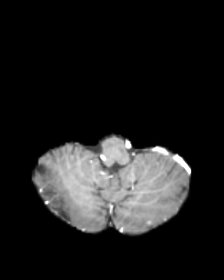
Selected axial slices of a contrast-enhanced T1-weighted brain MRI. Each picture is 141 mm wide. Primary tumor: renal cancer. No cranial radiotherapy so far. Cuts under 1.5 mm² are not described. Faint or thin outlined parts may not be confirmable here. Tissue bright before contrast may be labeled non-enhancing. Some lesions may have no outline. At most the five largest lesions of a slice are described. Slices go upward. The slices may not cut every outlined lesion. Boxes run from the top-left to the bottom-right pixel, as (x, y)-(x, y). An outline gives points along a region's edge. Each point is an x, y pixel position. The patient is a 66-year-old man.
Slice 1: Metastasis in the left cerebellar hemisphere, 4 mm, (149, 222).
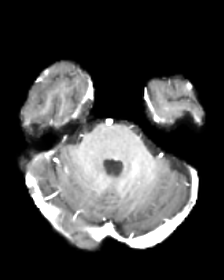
Slice 2: Enhancing lesion in the right posterior fossa, 7 × 4 mm, (65, 168).
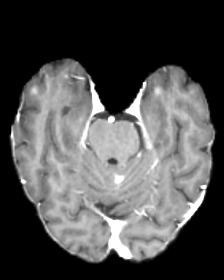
Slice 3: Enhancing lesion in the right temporal lobe, 6 × 5 mm, (33, 91); enhancing metastasis in the cerebellum near the midline, 8 × 6 mm, (117, 178).
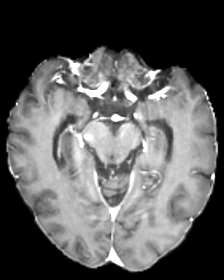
Slice 4: Enhancing lesion in the right cerebral hemisphere, 7 × 5 mm, (86, 136).
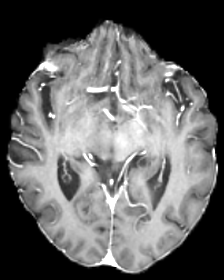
Slice 5: Metastasis in the left cerebral hemisphere, 8 × 5 mm, (127, 110).
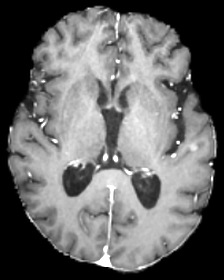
Slice 6: Enhancing metastasis in the left temporal lobe, 6 × 5 mm, (193, 147).
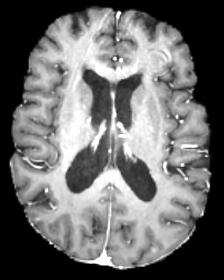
Slice 7: Metastasis in the right parieto-occipital region, 3 mm, (38, 218); enhancing lesion in the left parieto-occipital region, 5 mm, (152, 249).
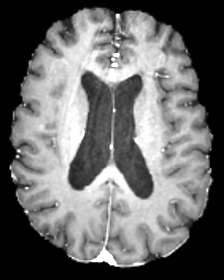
Slice 8: Lesion in the right frontoparietal region, 3 mm, (40, 126).
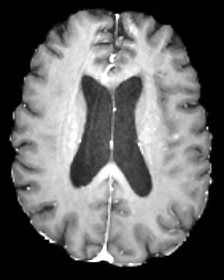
Slice 9: Enhancing metastasis in the left frontal lobe, 7 × 5 mm, (132, 30); metastasis in the left frontoparietal region, 5 mm, (175, 135).
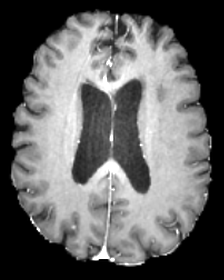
Slice 10: Metastasis in the right parieto-occipital region, 4 mm, (73, 227).
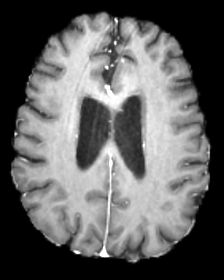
Slice 11: Enhancing metastasis in the paramedian frontal region, 3 mm, (122, 60).
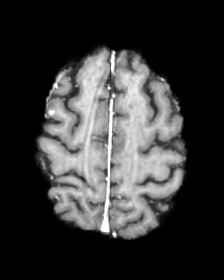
Slice 12: Enhancing nodule in the right frontal lobe, 5 mm, (52, 111).
Outlined metastases on these slices: 15. The largest by volume lies in the cerebellum near the midline and measures 8 × 6 mm.